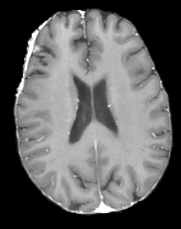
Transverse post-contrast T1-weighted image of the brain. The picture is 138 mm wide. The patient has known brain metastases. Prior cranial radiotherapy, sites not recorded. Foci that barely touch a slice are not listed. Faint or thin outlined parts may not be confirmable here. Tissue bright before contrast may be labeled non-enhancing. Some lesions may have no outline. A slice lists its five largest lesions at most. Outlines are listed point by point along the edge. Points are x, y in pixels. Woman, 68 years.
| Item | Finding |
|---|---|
| Cavity | in the right frontal lobe, 17 × 12 mm; outline (40, 43) (42, 45) (51, 47) (53, 49) (53, 52) (55, 53) (56, 58) (53, 59) (50, 55) (48, 55) (45, 58) (40, 59) (36, 53) (39, 50) (39, 47) (37, 46) |
| Lesion 1 | enhancement along the surgical cavity in the right frontal lobe, 7 × 5 mm; outline (34, 46) (40, 46) (40, 49) (38, 52) (33, 53) |